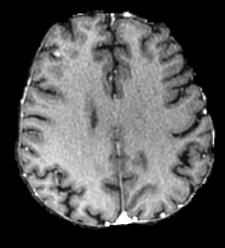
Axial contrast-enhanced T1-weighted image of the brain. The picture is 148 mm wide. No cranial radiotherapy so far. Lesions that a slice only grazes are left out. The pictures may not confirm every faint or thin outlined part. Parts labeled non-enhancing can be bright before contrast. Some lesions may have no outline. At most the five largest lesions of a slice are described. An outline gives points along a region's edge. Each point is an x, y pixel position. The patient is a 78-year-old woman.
- In the right frontal lobe there is a metastasis, 5 × 4 mm. Location in the picture: outline 54,51 58,51 61,56 54,56.